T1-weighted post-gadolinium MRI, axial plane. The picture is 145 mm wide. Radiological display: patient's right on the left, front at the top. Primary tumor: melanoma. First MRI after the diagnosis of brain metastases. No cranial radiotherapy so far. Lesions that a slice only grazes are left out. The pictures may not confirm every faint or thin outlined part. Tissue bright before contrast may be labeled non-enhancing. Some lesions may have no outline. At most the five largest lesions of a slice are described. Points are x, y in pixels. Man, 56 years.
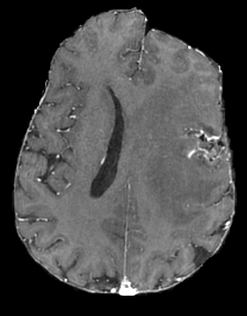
- A resection cavity of 25 × 19 mm lies in the left frontal lobe. Position: (209, 146).
- There is enhancement along the surgical cavity in the left frontal lobe, measuring 6 × 5 mm. Location in the picture: (190, 152).